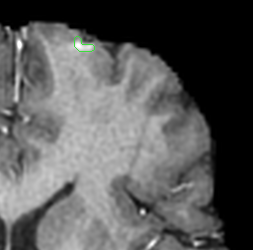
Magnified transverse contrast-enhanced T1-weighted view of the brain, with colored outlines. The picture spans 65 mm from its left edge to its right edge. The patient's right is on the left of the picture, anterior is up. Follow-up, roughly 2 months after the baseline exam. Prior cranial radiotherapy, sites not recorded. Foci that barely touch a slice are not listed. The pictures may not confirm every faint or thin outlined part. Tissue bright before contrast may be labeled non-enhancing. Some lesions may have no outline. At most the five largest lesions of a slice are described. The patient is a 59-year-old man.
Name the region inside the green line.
In the left frontal lobe there is a metastasis, 6 × 3 mm.